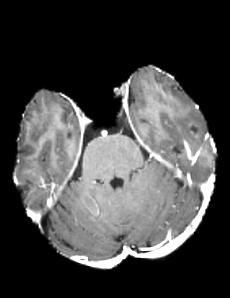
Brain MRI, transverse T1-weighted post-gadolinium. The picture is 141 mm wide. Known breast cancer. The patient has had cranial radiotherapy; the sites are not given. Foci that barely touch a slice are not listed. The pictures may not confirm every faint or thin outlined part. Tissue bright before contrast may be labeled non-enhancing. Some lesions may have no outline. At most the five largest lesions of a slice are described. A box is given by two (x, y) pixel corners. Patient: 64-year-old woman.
Enhancing tissue at the cavity margin over the left temporal region measures 11 × 8 mm. It is faint on this slice. Location in the picture: box (189, 123)-(201, 138).